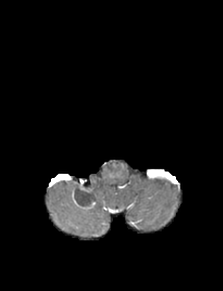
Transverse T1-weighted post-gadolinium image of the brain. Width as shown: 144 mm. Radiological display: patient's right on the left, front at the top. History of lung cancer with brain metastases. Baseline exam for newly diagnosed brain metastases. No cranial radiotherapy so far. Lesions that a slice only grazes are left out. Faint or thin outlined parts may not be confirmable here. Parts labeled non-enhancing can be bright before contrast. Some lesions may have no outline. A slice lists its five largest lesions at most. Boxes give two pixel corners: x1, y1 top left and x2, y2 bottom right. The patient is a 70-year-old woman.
There is a largely non-enhancing metastasis in the right cerebellar hemisphere, measuring 18 × 14 mm. A rim of enhancement surrounds a non-enhancing core. Position: box x1=72 y1=187 x2=97 y2=210.